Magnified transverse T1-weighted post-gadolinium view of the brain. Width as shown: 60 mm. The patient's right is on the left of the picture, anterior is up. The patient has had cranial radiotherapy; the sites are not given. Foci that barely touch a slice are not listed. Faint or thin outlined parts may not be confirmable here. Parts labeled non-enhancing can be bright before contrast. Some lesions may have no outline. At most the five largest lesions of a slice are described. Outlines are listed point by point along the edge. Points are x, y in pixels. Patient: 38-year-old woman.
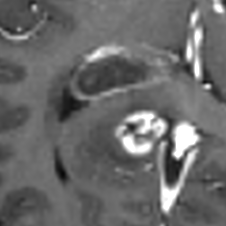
- A resection cavity of 18 × 9 mm lies in the right cerebral hemisphere. Position: parts at outline 107,57 122,57 128,63 143,65 145,75 141,81 84,94 78,86 79,76 92,63 103,62 and outline 127,121 138,121 140,123 140,132 142,134 150,134 151,137 145,137 141,142 135,142 134,139 126,133.
- Enhancing tissue at the cavity margin in the right cerebral hemisphere measures 30 × 25 mm in two parts. Location in the picture: parts at outline 119,47 159,49 171,68 171,83 164,86 157,100 144,95 124,111 112,108 105,100 98,103 80,100 73,93 74,76 79,76 79,87 86,94 141,80 144,67 125,63 121,58 107,58 104,63 94,63 81,72 84,58 98,57 and outline 140,108 158,111 165,131 153,139 149,153 134,157 118,143 116,127 124,116, with a gap at outline 128,121 139,122 140,133 143,135 150,135 145,136 140,142 136,142 134,138 127,133 126,126.